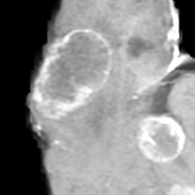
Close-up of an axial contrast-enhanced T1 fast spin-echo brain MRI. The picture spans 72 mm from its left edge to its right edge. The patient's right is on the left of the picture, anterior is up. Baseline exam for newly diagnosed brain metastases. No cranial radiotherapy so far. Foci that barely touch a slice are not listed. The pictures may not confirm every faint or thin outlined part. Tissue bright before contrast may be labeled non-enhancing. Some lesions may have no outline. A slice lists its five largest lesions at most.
Findings: In the right temporal lobe there is a ring-enhancing lesion, 38 × 27 mm. It is ring-enhancing. There is a centrally non-enhancing metastasis near the tentorium on the right, measuring 19 × 17 mm. A rim of enhancement surrounds a non-enhancing core. In the right posterior fossa there is an enhancing metastasis, 11 × 6 mm in the part shown.
Impression: Multiple brain metastases.